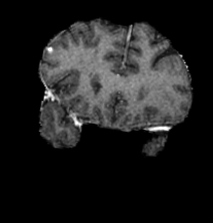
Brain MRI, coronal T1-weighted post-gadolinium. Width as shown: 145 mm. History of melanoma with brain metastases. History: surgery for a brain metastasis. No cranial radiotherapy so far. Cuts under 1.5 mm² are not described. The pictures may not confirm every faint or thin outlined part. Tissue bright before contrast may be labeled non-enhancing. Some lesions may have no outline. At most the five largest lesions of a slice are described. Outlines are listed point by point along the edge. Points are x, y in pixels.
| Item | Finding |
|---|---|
| Lesion 1 | enhancing nodule in the right frontal lobe, 8 × 5 mm, rim-enhancing; outline 49,42 50,45 53,47 53,52 50,54 46,49 46,44 |